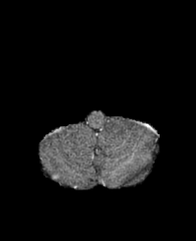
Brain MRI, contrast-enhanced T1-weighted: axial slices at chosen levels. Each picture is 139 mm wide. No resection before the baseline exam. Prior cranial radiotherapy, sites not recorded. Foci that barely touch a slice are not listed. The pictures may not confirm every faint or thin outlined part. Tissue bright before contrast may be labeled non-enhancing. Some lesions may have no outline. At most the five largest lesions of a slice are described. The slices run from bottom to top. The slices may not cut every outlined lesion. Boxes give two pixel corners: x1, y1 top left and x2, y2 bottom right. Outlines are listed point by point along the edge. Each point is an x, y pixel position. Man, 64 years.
Slice 1: Enhancing nodule in the right cerebellar hemisphere, 5 × 4 mm, box x1=52 y1=174 x2=59 y2=180.
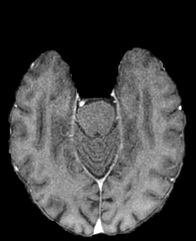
Slice 2: No metastasis is outlined at this level.
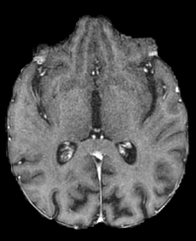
Slice 3: No lesion marked on this slice.
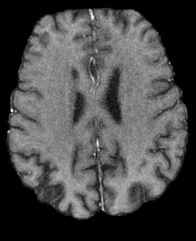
Slice 4: No metastasis recorded here.
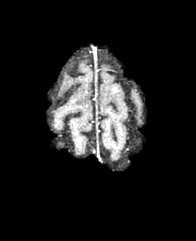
Slice 5: Metastasis in the left frontal lobe, 5 × 4 mm, box x1=112 y1=87 x2=117 y2=94.
Findings: Number of metastases: two; total tumor volume 0.09 mL. The largest by volume, 5 × 4 mm, is in the right cerebellar hemisphere. One lies above the tentorium and one below it.
Impression: Multiple brain metastases.